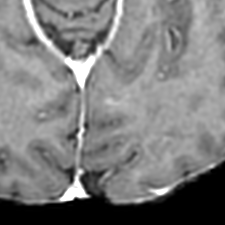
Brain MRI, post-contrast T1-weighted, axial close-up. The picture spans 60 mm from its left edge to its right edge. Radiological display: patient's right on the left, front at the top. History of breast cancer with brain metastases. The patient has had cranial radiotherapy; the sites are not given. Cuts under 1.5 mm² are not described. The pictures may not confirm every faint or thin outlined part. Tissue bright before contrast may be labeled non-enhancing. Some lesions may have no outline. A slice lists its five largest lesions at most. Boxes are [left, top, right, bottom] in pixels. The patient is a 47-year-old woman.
Near the tentorium on the left there is a lesion, 4 mm. Its enhancement is faint at this level. Position: box [105, 97, 120, 109].